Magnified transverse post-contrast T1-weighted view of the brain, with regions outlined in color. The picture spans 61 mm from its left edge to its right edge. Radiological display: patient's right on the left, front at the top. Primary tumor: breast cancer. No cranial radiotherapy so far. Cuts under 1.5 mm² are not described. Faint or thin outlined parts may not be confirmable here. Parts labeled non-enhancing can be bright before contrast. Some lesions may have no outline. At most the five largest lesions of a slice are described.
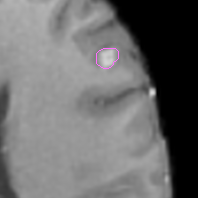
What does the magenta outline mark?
In the left frontal lobe there is a metastasis, 8 × 6 mm.